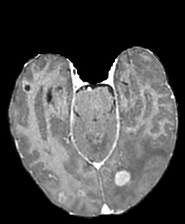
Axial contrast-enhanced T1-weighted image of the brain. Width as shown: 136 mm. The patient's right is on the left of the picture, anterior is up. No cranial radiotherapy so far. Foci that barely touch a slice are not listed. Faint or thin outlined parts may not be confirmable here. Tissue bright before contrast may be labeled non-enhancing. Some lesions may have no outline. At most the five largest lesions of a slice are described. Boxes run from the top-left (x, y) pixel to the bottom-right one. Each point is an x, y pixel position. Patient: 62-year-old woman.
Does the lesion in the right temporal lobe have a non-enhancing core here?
Yes, a non-enhancing core is outlined in it.
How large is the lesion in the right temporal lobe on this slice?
About 11 × 9 mm.